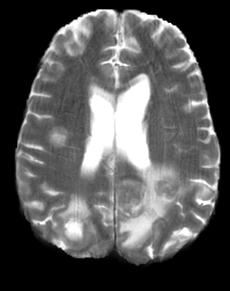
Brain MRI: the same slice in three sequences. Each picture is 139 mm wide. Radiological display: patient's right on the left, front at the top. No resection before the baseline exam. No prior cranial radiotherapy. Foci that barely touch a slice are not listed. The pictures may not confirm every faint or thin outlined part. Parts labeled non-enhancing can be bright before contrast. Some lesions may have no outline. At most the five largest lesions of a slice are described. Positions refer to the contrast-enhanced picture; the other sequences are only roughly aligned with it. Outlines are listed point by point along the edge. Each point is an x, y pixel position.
T2-weighted image.
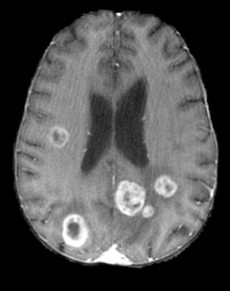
Post-contrast T1-weighted image.
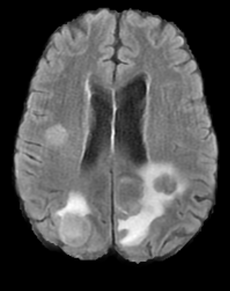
FLAIR image.
- Four metastases lie at this level.
- In the right cerebral hemisphere there is a poorly enhancing lesion, 14 × 13 mm. Edema of 7 × 3 mm is outlined next to it on this slice. Position: outline 52,126 63,126 68,130 69,137 64,147 53,147 49,142 48,134.
- There is a metastasis in the right parietal lobe, measuring 22 × 18 mm. Its center does not enhance. Bright T2/FLAIR signal (edema) of 28 × 24 mm surrounds it. In the picture: outline 70,213 83,216 89,227 89,240 82,248 67,246 61,237 62,220.
- An enhancing metastasis in the left frontoparietal region measures 29 × 21 mm. Its center does not enhance. Surrounding edema measures 58 × 31 mm on this slice. In the picture: outline 124,178 144,187 145,204 155,208 153,216 144,219 138,214 127,218 115,207 113,193.
- In the left frontoparietal region there is an enhancing lesion, 15 × 13 mm. A non-enhancing core lies within it. It shares the same area of edema. Position: outline 163,175 170,176 178,185 176,193 170,198 160,196 154,190 155,179.